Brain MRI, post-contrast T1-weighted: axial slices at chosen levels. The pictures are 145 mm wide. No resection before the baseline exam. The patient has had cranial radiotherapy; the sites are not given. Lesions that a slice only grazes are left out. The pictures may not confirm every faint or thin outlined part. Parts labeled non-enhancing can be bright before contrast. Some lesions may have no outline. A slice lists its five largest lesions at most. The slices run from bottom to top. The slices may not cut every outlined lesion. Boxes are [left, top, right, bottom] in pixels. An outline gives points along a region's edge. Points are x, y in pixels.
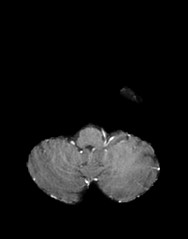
Slice 1: No metastasis is outlined at this level.
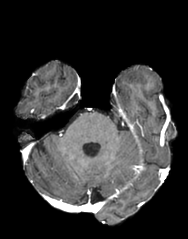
Slice 2: No metastasis is outlined at this level.
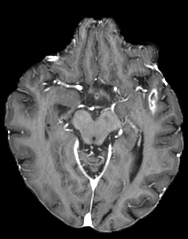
Slice 3: Enhancement along the surgical cavity in the left temporo-insular region, 21 × 8 mm, (153, 97).
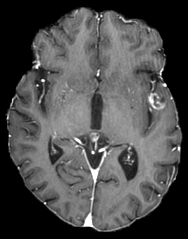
Slice 4: Enhancement along the surgical cavity in the left temporo-insular region, 15 × 13 mm, (155, 103); surgical cavity in the left frontotemporal region, 10 × 6 mm; (162, 100).
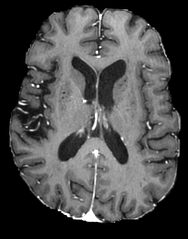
Slice 5: No metastasis recorded here.
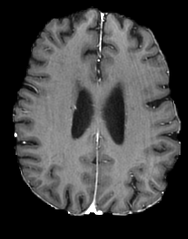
Slice 6: No metastasis is outlined at this level.
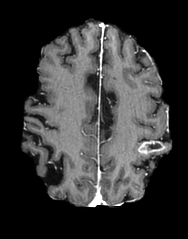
Slice 7: Enhancing metastasis in the left frontoparietal region, 23 × 12 mm, (147, 147).
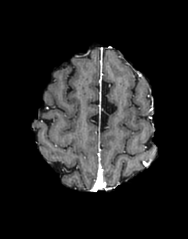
Slice 8: No metastasis recorded here.
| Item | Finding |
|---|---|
| Metastasis | single, 23 × 12 mm in the left frontoparietal region, 2.2 mL |
| Cavity | in the left frontotemporal region, 9 × 5 mm, with 2.3 mL of enhancing tissue at its margin |